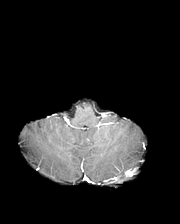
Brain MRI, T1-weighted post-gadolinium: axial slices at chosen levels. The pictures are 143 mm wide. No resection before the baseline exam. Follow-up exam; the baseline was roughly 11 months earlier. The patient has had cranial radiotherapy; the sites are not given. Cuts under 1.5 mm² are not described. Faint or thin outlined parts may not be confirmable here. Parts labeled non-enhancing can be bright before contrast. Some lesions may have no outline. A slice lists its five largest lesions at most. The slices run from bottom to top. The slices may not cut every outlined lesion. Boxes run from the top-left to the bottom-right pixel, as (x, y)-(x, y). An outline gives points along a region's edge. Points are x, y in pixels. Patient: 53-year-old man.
Slice 1: No lesion marked on this slice.
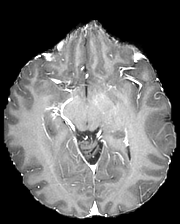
Slice 2: No metastasis is outlined at this level.
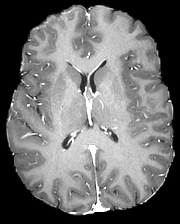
Slice 3: No lesion marked on this slice.
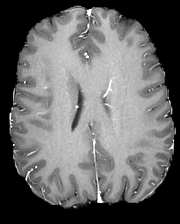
Slice 4: Poorly enhancing lesion in the right frontal lobe, 4 mm, box (44, 86)-(48, 90).
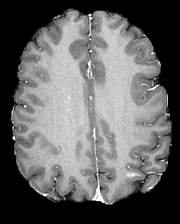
Slice 5: No metastasis recorded here.
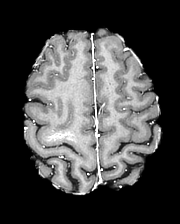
Slice 6: No metastasis recorded here.
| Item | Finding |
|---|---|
| Metastasis | single, 4 mm in the right frontal lobe, 0.02 mL |